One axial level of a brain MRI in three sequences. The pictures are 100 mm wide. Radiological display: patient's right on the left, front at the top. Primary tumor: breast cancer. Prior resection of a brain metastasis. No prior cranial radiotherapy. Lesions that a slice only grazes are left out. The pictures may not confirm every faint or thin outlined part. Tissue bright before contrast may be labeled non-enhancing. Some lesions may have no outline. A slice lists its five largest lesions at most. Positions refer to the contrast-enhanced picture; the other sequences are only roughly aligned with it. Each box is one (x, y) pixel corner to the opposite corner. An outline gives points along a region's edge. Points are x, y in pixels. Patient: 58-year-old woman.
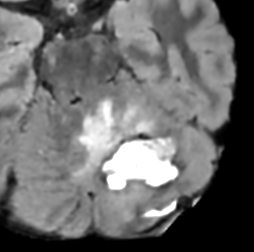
T2 FLAIR image.
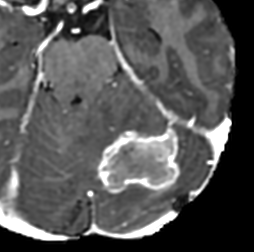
Post-contrast T1-weighted image.
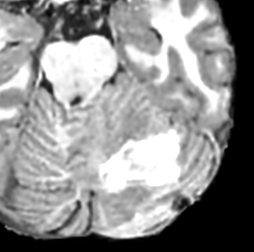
Pre-contrast T1-weighted image.
A resection cavity of 33 × 23 mm lies near the tentorium on the left. T2/FLAIR-bright signal of 40 × 25 mm, edema or treatment change, borders it. Position: box (101, 128) to (178, 185). Enhancement along the surgical cavity in the left cerebellar hemisphere measures 32 × 25 mm in two parts. It touches the same patch of bright signal. In the picture: parts at outline 125,130 135,130 150,137 159,137 159,140 151,144 142,144 134,139 129,141 108,164 102,166 101,173 103,180 108,185 121,185 128,178 147,178 151,183 157,185 159,183 168,183 176,177 172,185 160,191 149,191 142,185 132,184 119,194 110,194 105,189 103,182 96,176 98,162 101,159 103,150 and box (173, 161) to (176, 169).